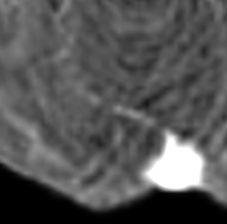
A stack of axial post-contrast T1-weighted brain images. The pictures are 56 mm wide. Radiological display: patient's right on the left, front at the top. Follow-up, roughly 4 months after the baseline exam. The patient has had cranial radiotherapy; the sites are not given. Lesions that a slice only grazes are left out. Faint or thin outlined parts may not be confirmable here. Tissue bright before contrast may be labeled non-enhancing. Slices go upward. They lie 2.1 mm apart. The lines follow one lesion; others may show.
Slice 1: the lesion has no outline here.
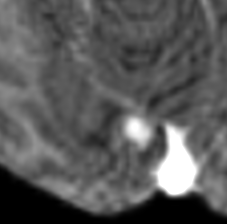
Slice 2: 8 × 7 mm.
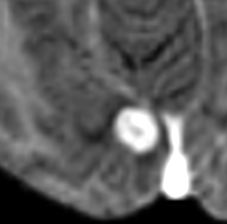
Slice 3: 13 × 10 mm.
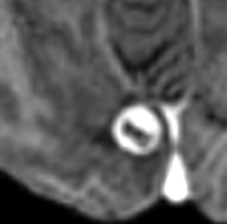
Slice 4: 14 × 13 mm, with a non-enhancing core.
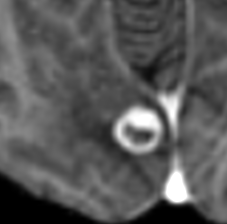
Slice 5: 13 × 13 mm, with a non-enhancing core.
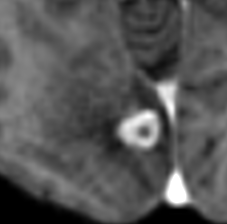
Slice 6: 11 × 10 mm.
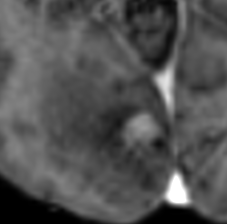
Slice 7: 7 × 6 mm.
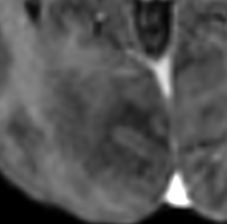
Slice 8: the lesion has no outline here.
- The images show an enhancing lesion near the tentorium on the right.
- Overall size: 14 × 13 mm axially, 13 mm craniocaudally; volume 1.0 mL.
- The non-enhancing core makes up 14% of its volume.